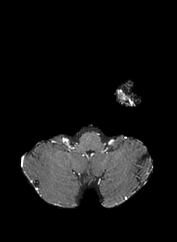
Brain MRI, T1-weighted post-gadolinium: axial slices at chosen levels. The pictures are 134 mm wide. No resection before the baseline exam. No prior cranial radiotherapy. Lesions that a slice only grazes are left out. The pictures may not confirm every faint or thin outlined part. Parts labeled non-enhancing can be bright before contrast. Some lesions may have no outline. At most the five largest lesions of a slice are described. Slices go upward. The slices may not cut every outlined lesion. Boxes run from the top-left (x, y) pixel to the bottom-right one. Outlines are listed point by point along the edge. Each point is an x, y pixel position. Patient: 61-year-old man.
Slice 1: No metastasis is outlined at this level.
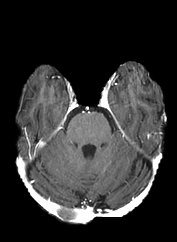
Slice 2: No metastasis is outlined at this level.
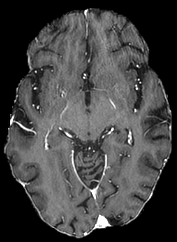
Slice 3: No metastasis is outlined at this level.
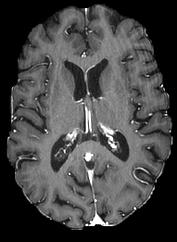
Slice 4: No metastasis recorded here.
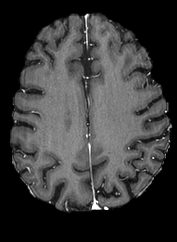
Slice 5: No lesion marked on this slice.
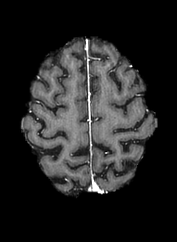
Slice 6: No metastasis recorded here.
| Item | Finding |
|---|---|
| Metastases | none outlined |